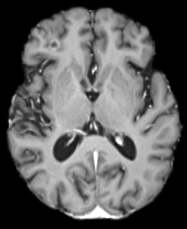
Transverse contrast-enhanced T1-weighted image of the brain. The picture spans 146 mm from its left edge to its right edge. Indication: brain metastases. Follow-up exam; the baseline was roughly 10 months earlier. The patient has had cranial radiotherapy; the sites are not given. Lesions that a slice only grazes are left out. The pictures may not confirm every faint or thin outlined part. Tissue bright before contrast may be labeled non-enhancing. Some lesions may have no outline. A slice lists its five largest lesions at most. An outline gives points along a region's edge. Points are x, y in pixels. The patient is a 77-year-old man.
In the right frontal lobe there is a lesion, 11 × 10 mm. In the picture: outline 51,39 58,39 60,42 60,49 57,51 52,51 48,47 49,40.